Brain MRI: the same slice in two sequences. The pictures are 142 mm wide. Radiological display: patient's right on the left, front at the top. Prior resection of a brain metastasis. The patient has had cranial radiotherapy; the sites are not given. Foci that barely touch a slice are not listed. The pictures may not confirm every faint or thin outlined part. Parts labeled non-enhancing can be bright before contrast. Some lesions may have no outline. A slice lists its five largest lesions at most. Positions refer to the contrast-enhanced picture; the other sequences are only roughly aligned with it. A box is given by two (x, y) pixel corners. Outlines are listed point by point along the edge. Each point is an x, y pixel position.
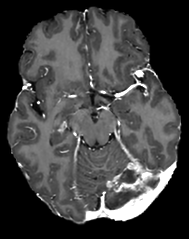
Contrast-enhanced T1-weighted image.
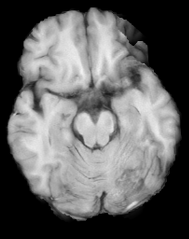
Unenhanced T1-weighted image.
{"cavity": "near the tentorium on the left, 21 × 12 mm; box (114, 169)-(139, 190)", "lesion 1": "enhancing tissue at the cavity margin near the tentorium on the left, 28 × 22 mm in three parts; parts at outline (120, 173) (122, 174) (118, 181) (117, 181) (116, 183) (114, 184) (114, 186) (108, 190) (106, 186) (107, 180) (110, 181) (113, 180) (114, 179) (114, 176) (115, 175) (118, 175) and outline (139, 175) (142, 176) (142, 178) (140, 179) (142, 180) (142, 185) (138, 185) (137, 186) (136, 188) (137, 191) (131, 190) (128, 188) (125, 188) (120, 193) (116, 193) (114, 191) (114, 188) (117, 190) (120, 187) (120, 185) (121, 185) (122, 183) (125, 183) (128, 185) (131, 185) (133, 184) (136, 181) and outline (129, 162) (132, 162) (135, 165) (135, 167) (138, 170) (139, 174) (136, 174) (134, 170) (129, 170) (127, 168) (122, 172)"}